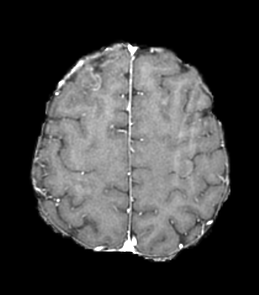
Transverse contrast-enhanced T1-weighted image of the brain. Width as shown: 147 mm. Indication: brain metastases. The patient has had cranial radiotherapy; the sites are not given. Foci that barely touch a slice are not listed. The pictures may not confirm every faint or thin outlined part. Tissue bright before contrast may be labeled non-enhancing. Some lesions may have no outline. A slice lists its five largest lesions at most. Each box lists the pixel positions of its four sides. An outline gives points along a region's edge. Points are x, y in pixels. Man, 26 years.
There is a surgical cavity in the right frontal lobe, 6 × 5 mm on this slice. Position: box left=92, top=66, right=102, bottom=74. In the right frontal lobe there is enhancement along the surgical cavity, 20 × 13 mm in two parts. Its enhancement is faint at this level. Location in the picture: parts at outline (86, 64) (91, 65) (94, 68) (93, 73) (95, 76) (96, 74) (99, 74) (101, 76) (101, 87) (97, 91) (93, 91) (93, 89) (98, 87) (95, 86) (96, 82) (92, 79) (90, 72) (88, 70) (85, 70) and outline (109, 60) (110, 62) (106, 64) (105, 66) (102, 67) (101, 66) (101, 64). There is a faint lesion in the left frontal lobe, measuring 4 mm. Position: box left=161, top=99, right=167, bottom=105.